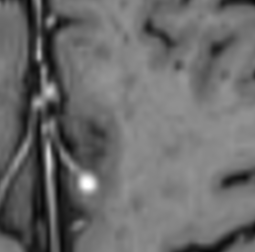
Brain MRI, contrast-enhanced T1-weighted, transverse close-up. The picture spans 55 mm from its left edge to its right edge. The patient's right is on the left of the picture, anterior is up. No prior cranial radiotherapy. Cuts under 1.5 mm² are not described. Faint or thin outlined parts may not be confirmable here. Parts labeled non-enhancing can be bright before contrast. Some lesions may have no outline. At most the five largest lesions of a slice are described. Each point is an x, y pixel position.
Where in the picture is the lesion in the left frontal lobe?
(88, 182).
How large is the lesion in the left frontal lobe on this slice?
About 6 × 5 mm.
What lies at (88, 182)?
There is an enhancing nodule in the left frontal lobe, measuring 6 × 5 mm.